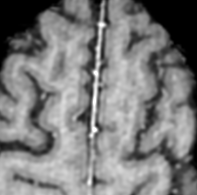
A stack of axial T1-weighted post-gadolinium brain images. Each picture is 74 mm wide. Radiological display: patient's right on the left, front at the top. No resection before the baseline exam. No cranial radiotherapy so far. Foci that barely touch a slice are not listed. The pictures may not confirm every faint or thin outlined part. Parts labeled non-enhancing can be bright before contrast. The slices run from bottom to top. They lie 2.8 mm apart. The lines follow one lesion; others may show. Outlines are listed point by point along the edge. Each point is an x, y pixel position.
Slice 1: the lesion has no outline here.
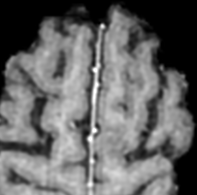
Slice 2: the lesion has no outline here.
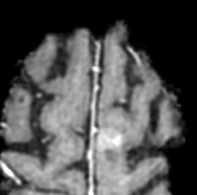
Slice 3: 11 × 10 mm, outline 107,127 114,127 123,135 123,144 119,151 99,151 95,147 95,137 99,129.
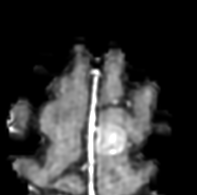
Slice 4: 13 × 13 mm, outline 98,125 115,125 123,129 127,135 127,143 119,153 97,154 95,139.
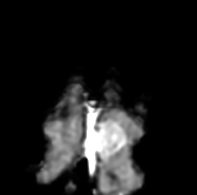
Slice 5: 15 × 12 mm, outline 108,119 114,120 123,129 127,141 116,153 101,159 99,157 101,145 97,131.
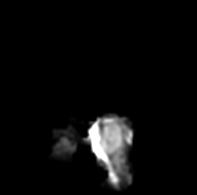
Slice 6: 11 × 8 mm, outline 105,125 119,125 122,132 120,146 113,153 107,153 101,146 102,129.
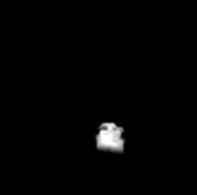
Slice 7: the lesion has no outline here.
The images show an enhancing lesion in the left frontal lobe. It measures 15 × 12 mm in the axial plane and 13 mm in total height, with a volume of 1.0 mL.